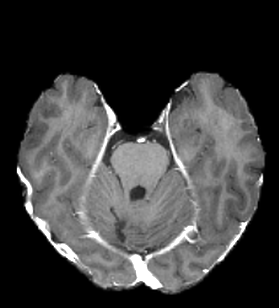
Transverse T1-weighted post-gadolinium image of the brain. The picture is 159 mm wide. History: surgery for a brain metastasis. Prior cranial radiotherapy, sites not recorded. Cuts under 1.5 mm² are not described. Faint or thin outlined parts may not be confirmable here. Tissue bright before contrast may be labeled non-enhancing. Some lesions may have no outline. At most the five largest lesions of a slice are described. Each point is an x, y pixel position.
{"cavity": "in the right cerebellar hemisphere, 24 × 9 mm; (119, 225)"}